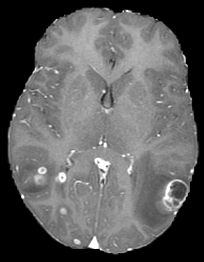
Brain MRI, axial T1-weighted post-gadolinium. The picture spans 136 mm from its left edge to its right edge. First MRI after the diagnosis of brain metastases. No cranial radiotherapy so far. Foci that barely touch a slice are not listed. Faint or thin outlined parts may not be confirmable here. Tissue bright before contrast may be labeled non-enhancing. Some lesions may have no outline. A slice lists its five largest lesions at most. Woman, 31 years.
Findings: Six lesions are outlined on this slice. In the right temporoparietal region there is an enhancing metastasis, 13 × 9 mm. In the right cerebral hemisphere there is an enhancing lesion, 9 × 8 mm. In the right parieto-occipital region there is an enhancing nodule, 5 mm. A metastasis, 6 × 4 mm, lies in the right occipital lobe. In the left temporoparietal region there is a ring-enhancing metastasis, 24 × 17 mm. It is partly non-enhancing.
Impression: Multiple brain metastases.